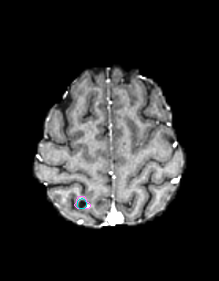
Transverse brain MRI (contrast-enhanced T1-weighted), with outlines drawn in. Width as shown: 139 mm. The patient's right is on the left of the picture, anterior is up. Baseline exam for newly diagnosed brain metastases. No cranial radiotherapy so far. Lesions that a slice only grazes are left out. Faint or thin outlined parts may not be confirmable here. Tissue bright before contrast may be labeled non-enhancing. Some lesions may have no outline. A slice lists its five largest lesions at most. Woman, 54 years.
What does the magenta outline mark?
There is a ring-enhancing metastasis in the right parietal lobe, measuring 10 × 8 mm. A rim of enhancement surrounds a non-enhancing core.
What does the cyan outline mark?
The non-enhancing core, 6 × 6 mm.